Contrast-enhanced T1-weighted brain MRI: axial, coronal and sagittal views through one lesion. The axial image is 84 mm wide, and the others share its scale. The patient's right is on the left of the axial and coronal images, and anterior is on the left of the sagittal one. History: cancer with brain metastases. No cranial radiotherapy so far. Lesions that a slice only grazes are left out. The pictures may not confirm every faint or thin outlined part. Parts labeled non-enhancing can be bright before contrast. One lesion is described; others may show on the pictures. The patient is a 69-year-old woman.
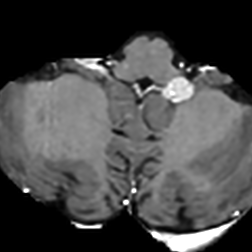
Axial: 10 mm long and up to 4 mm thick.
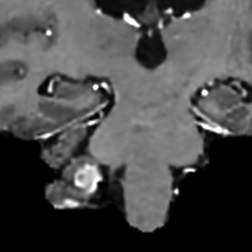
Coronal: 10 × 9 mm.
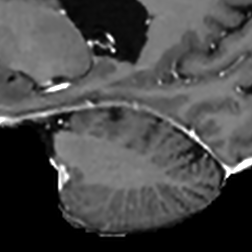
Sagittal: 11 mm long and up to 4 mm thick.
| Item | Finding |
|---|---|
| Lesion | thin, surface-based enhancing metastasis over the right cerebellar hemisphere |
| Size | 10 mm in the axial plane and 12 mm in height, 0.17 mL |